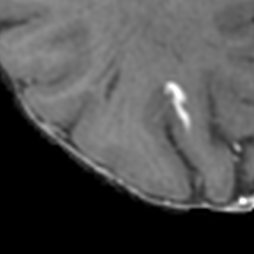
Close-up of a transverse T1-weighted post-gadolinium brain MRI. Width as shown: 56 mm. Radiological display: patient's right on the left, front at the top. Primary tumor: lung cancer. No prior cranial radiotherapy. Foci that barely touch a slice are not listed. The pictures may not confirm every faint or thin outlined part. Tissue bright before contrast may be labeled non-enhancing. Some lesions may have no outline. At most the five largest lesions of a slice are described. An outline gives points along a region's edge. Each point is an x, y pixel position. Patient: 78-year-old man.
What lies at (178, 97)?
A metastasis, 13 × 5 mm, lies in the right parieto-occipital region.
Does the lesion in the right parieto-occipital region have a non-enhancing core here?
No non-enhancing core is outlined in it.